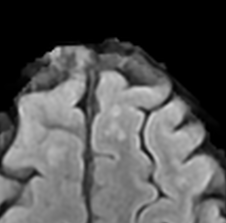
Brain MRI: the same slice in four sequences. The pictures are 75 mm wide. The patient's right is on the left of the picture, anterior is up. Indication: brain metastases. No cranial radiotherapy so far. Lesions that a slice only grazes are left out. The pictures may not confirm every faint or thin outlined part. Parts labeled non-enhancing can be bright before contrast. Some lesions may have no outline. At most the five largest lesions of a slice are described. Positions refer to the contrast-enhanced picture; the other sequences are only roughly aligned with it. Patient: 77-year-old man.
T2 FLAIR image.
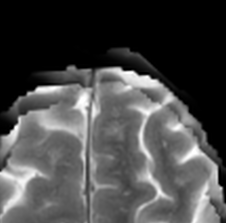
T2-weighted image.
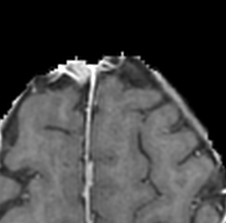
Post-contrast T1-weighted image.
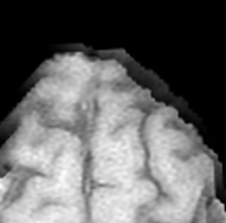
Pre-contrast T1-weighted image.
{"lesion 1": "sheet-like enhancing lesion over the paramedian frontal region, 27 mm from end to end in two parts"}